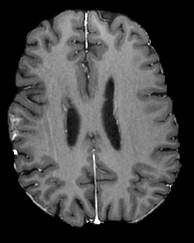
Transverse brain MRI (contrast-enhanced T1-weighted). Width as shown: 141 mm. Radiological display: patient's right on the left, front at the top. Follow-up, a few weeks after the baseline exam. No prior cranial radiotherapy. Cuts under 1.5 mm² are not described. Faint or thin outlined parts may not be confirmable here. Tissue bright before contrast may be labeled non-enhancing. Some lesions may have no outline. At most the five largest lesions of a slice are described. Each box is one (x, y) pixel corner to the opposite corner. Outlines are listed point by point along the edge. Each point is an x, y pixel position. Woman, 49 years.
- A resection cavity of 10 × 7 mm lies in the right frontoparietal region. Position: parts at outline 10,114 14,114 16,117 20,119 20,121 17,122 19,124 12,125 12,122 10,120 and outline 13,130 21,130 21,134 15,135 12,133 and outline 17,106 19,106 21,108 21,109 25,112 25,114 21,117 19,117 19,114 21,112 19,110 18,110 17,111 17,114 15,114 15,109 17,107.
- Over the right parietal region there is enhancement along the surgical cavity, 4 mm. Location in the picture: box (12, 135) to (16, 140).
- Enhancement along the surgical cavity in the right frontoparietal region measures 2 mm. Its enhancement is faint at this level. Location in the picture: box (19, 118) to (21, 121).